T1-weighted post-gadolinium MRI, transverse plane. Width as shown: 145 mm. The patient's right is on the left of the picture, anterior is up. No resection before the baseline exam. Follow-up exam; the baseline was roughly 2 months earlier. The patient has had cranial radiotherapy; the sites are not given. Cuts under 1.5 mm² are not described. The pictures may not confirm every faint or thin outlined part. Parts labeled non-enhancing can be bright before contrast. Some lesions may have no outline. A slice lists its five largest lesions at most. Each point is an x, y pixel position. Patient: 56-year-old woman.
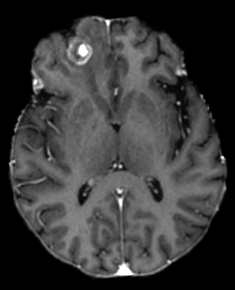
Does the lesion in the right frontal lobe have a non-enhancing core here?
Yes, a non-enhancing core is outlined in it.
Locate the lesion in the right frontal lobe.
(79, 52).
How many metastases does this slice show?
One: 19 × 17 mm in the right frontal lobe.